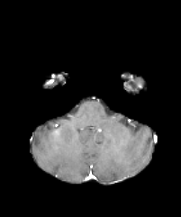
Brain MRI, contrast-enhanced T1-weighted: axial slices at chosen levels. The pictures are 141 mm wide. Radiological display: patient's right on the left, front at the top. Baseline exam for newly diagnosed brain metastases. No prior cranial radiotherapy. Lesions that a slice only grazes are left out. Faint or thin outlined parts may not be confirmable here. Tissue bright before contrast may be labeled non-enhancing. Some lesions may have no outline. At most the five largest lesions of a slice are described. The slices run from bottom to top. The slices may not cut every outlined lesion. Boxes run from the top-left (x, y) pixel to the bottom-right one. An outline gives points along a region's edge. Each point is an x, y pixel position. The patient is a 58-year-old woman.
Slice 1: No lesion marked on this slice.
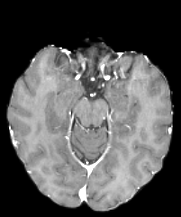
Slice 2: No lesion marked on this slice.
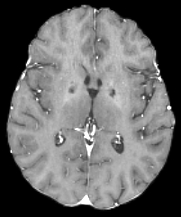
Slice 3: No lesion marked on this slice.
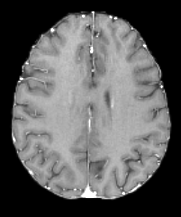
Slice 4: No lesion marked on this slice.
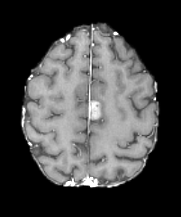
Slice 5: Enhancing metastasis in the left cerebral hemisphere, 16 × 10 mm, box (90, 100) to (101, 121).
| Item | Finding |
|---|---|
| Metastasis | single, 16 × 10 mm in the left cerebral hemisphere, 1.1 mL |